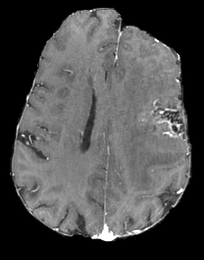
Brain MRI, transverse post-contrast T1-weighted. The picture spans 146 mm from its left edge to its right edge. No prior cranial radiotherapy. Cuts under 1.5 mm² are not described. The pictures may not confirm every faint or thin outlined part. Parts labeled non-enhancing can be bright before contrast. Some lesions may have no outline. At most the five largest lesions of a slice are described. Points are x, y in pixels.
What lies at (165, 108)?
There is enhancement along the surgical cavity in the left frontal lobe, measuring 8 × 2 mm in two parts.